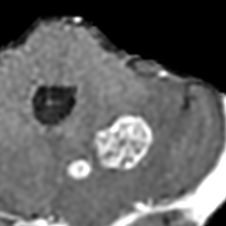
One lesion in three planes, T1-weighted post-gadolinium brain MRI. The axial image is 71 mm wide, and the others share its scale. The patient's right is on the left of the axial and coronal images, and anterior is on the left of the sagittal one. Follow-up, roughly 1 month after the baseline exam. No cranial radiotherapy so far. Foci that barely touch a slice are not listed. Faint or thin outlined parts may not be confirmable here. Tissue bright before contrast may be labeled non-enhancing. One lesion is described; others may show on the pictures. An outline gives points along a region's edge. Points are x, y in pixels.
Axial: 9 × 7 mm, outline 77,157 84,157 91,163 93,173 89,178 72,180 67,176 66,167.
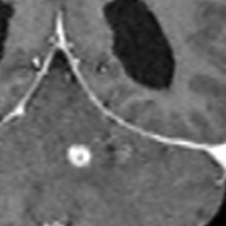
Coronal: 9 × 8 mm, outline 70,144 85,144 91,150 92,158 89,166 73,167 68,163 64,150.
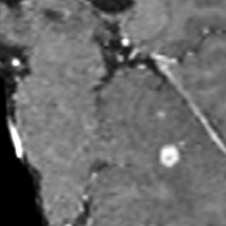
Sagittal: 8 × 8 mm, outline 163,144 177,144 180,152 179,164 171,167 160,164 157,153.
- The images show an enhancing lesion in the left medial cerebellum.
- It measures 9 × 7 mm in the axial plane and 7 mm in total height, with a volume of 0.24 mL.